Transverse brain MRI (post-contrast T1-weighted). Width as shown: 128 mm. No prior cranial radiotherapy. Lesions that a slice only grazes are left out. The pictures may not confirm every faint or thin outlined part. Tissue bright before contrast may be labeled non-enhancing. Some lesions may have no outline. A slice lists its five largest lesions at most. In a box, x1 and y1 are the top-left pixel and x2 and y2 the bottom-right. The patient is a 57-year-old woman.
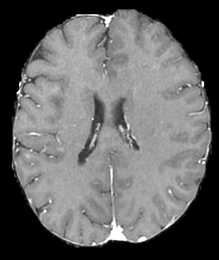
A faint lesion in the right temporoparietal region measures 4 mm. Location in the picture: box x1=24 y1=153 x2=30 y2=158. In the right frontal lobe there is a lesion, 4 mm. It is faint on this slice. Location in the picture: box x1=54 y1=85 x2=60 y2=90. A lesion, 4 mm, lies in the right cerebral hemisphere. Its enhancement is faint at this level. Location in the picture: box x1=57 y1=146 x2=63 y2=152.